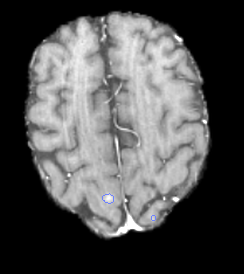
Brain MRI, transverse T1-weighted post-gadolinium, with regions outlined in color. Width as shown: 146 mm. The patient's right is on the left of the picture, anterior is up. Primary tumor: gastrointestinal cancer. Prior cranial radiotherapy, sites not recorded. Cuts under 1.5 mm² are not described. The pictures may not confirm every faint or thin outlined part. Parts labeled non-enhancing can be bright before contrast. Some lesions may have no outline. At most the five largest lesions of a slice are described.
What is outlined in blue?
There is a metastasis in the right frontoparietal region, measuring 7 × 5 mm. In the left frontoparietal region there is a metastasis, 3 mm.